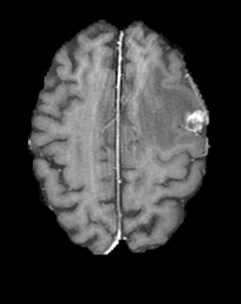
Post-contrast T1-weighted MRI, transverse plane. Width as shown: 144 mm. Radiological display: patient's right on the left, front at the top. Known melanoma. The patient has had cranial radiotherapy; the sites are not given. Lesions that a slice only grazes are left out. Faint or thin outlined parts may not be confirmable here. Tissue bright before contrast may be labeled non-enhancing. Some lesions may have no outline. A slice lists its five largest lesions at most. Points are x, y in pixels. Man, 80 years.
Findings: There is a sheet-like enhancing lesion over the left frontal region, measuring 46 mm from end to end in two parts. It is partly non-enhancing. In the picture: parts at (194, 121) and (208, 146).
Impression: Sheet-like enhancing lesion over the left frontal region.